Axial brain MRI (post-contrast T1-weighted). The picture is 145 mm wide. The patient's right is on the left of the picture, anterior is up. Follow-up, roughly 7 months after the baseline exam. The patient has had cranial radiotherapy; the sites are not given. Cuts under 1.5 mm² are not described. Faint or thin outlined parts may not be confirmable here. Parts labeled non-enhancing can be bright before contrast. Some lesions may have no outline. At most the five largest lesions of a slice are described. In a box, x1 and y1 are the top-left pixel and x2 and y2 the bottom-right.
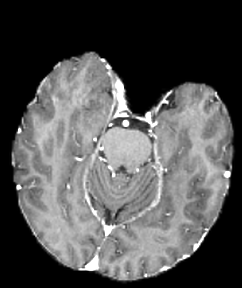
There is a thin, surface-based enhancing metastasis over the right temporal region, measuring 8 × 3 mm. It barely stands out from the surrounding brain here. In the picture: box x1=11 y1=152 x2=15 y2=166.